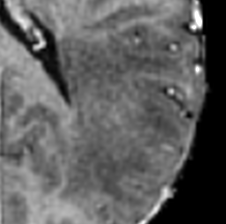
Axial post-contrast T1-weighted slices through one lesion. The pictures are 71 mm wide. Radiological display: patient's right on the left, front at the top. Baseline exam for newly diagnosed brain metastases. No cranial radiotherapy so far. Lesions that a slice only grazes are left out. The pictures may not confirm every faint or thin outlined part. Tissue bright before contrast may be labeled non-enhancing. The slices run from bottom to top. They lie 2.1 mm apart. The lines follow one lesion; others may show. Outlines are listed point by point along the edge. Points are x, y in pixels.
Slice 1: the lesion has no outline here.
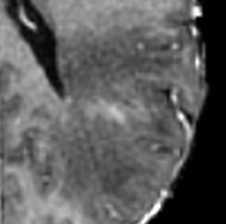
Slice 2: 13 × 6 mm in two parts, parts at outline 114,102 127,112 126,123 108,117 103,106 and outline 137,104 141,104 144,110 140,117 132,111.
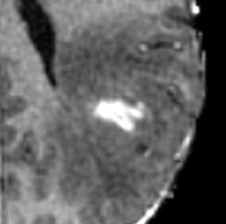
Slice 3: 19 × 11 mm, outline 100,100 126,100 131,104 144,102 151,117 139,123 136,132 130,134 91,115 91,105.
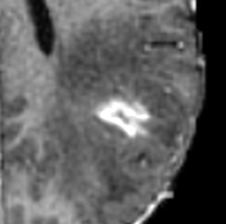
Slice 4: 20 × 12 mm, outline 113,97 129,102 144,102 147,105 147,109 154,117 147,127 151,132 150,138 132,140 118,127 101,122 93,114 99,103.
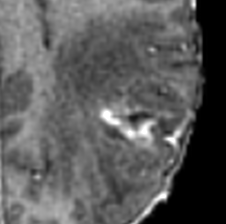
Slice 5: 20 mm long and up to 8 mm thick, outline 116,102 130,106 141,104 144,110 134,111 131,115 124,116 122,121 126,125 134,126 143,118 158,119 158,124 154,126 153,149 143,149 131,144 122,137 118,127 110,127 100,117 101,109.
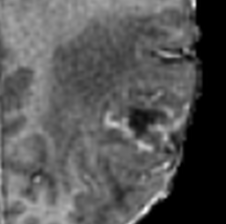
Slice 6: 19 × 10 mm in three parts, parts at outline 107,111 112,111 116,120 127,128 129,137 113,127 105,125 104,117 and outline 143,140 146,140 149,144 153,145 154,147 153,153 149,154 144,149 137,148 137,145 140,144 and outline 148,124 154,126 153,131 147,131.
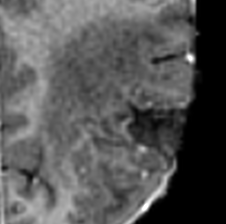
Slice 7: the lesion has no outline here.
The images show enhancement along the surgical cavity in the left parietal lobe. It extends over 20 mm in the axial plane and 10 mm in height; volume 1.1 mL.